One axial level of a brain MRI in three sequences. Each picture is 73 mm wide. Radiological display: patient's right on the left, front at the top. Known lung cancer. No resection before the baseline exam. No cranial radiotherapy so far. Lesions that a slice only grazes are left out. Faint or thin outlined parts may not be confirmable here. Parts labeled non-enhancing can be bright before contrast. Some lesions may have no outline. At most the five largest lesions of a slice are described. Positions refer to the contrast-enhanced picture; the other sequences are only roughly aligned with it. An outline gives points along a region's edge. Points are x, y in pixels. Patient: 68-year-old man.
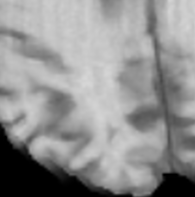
Unenhanced T1-weighted image.
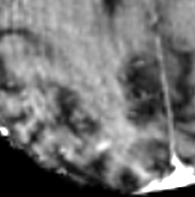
Contrast-enhanced T1-weighted image.
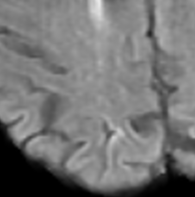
T2 FLAIR image.
{"lesion 1": "metastasis in the right parietal lobe, 7 × 5 mm, no edema outlined; outline 101,138 111,138 112,143 109,144 104,151 96,151 95,144 98,143"}